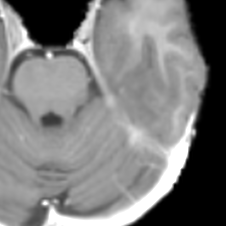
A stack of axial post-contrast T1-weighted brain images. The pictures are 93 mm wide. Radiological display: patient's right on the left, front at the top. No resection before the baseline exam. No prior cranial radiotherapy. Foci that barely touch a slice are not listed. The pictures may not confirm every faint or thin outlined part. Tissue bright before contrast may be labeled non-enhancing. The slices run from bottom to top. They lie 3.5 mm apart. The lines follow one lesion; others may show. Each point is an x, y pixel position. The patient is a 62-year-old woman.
Slice 1: the lesion has no outline here.
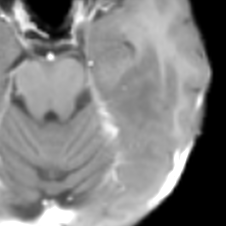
Slice 2: 10 × 7 mm, (109, 129).
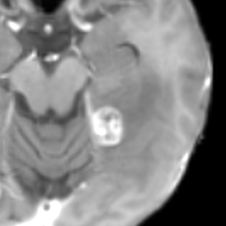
Slice 3: 18 × 16 mm, with a non-enhancing core, (107, 124).
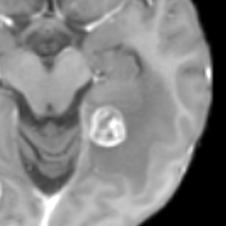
Slice 4: 18 × 17 mm, with a non-enhancing core, (107, 129).
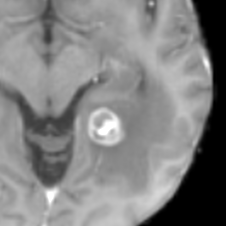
Slice 5: 18 × 16 mm, with a non-enhancing core, (105, 128).
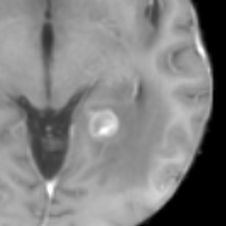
Slice 6: 15 × 14 mm, with a non-enhancing core, (105, 123).
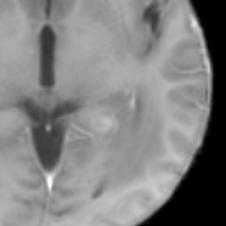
Slice 7: 10 × 9 mm, with a non-enhancing core, (108, 121).
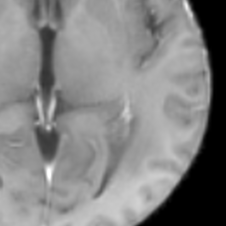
Slice 8: the lesion has no outline here.
There is a metastasis near the tentorium on the left. It measures 18 × 17 mm in the axial plane and 20 mm in total height, with a volume of 2.8 mL. About 28% of the lesion does not enhance.